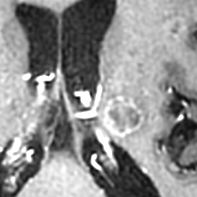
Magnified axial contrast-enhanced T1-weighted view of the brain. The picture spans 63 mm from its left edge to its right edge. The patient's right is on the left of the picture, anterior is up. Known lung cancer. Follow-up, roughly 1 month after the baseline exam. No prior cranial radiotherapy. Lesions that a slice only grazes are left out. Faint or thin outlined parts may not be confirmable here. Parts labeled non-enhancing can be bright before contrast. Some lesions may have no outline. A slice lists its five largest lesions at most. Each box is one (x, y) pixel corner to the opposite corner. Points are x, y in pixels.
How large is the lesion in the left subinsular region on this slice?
About 14 × 13 mm.
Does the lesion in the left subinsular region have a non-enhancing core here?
Yes, a non-enhancing core is outlined in it.
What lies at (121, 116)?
In the left subinsular region there is a metastatic lesion, 14 × 13 mm. It enhances as a rim around a non-enhancing center.